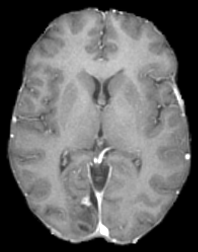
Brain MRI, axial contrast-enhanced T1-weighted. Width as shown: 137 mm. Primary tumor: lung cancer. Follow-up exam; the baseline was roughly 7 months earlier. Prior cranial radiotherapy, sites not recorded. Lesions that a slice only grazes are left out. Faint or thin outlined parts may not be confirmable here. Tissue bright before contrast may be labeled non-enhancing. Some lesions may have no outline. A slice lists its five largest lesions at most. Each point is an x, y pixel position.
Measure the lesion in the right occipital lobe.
About 8 × 7 mm.
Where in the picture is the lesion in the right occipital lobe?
(86, 200).